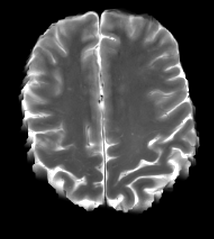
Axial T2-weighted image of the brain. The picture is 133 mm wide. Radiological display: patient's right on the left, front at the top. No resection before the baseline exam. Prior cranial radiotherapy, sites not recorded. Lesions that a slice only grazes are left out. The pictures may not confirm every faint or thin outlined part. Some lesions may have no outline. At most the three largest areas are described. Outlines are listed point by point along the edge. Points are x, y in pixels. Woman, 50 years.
- An area of bright signal 12 × 10 mm across, edema or treatment change, touches no outlined lesion on this slice. Extent of the bright signal: outline 44,135 51,137 54,141 47,153 39,148 36,143 36,137.